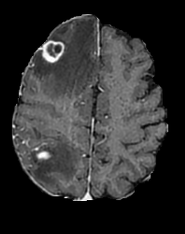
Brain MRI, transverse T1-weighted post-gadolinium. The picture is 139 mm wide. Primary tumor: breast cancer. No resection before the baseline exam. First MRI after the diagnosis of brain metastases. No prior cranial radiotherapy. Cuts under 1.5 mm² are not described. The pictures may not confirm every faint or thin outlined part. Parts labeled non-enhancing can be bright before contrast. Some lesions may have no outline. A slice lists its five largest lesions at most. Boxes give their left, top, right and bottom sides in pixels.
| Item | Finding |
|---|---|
| Lesions on this slice | 2 |
| Lesion 1 | enhancing metastasis in the right parietal lobe, 13 × 9 mm in two parts; parts at box left=35, top=148, right=39, bottom=151 and box left=36, top=150, right=51, bottom=160 |
| Lesion 2 | metastasis in the right frontal lobe, 20 × 18 mm, rim-enhancing; box left=40, top=40, right=65, bottom=63 |